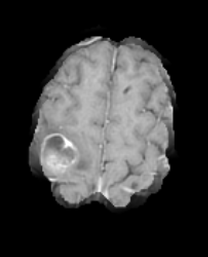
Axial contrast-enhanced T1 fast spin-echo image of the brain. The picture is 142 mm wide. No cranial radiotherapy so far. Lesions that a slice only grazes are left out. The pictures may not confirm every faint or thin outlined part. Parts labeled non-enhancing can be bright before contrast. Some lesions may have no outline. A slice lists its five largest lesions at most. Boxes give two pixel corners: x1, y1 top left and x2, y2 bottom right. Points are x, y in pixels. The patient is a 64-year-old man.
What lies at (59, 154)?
A centrally non-enhancing metastasis, 31 × 29 mm, lies in the right frontoparietal region. It is partly non-enhancing.
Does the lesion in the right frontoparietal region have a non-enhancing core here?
Yes, a non-enhancing core is outlined in it.
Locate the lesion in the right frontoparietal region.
Box x1=39 y1=131 x2=82 y2=176.